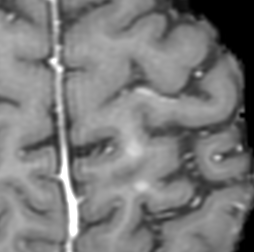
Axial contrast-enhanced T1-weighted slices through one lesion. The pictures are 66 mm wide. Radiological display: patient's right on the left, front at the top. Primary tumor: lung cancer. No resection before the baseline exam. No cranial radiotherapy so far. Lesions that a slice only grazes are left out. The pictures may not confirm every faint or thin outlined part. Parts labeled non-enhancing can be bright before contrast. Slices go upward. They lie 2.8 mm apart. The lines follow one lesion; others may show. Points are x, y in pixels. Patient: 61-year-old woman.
Slice 1: the lesion has no outline here.
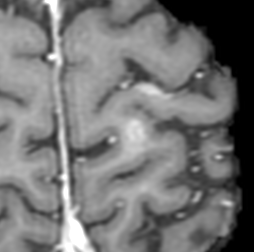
Slice 2: 6 × 5 mm, (136, 132).
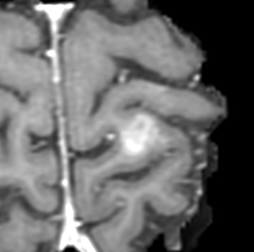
Slice 3: 13 × 13 mm, (141, 133).
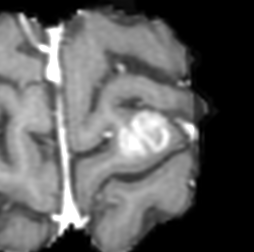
Slice 4: 16 × 13 mm, with a non-enhancing core, (145, 128).
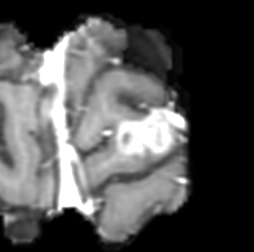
Slice 5: 18 × 12 mm, (134, 136).
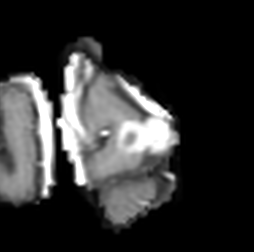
Slice 6: 17 × 11 mm, (154, 136).
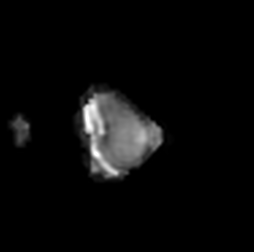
Slice 7: 8 × 7 mm, (139, 137).
Findings: There is an enhancing metastasis in the left frontoparietal region. Overall size: 18 × 12 mm axially, 15 mm craniocaudally; volume 1.6 mL. The non-enhancing core makes up 7% of its volume.